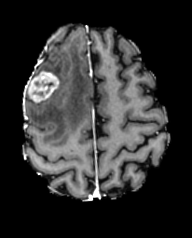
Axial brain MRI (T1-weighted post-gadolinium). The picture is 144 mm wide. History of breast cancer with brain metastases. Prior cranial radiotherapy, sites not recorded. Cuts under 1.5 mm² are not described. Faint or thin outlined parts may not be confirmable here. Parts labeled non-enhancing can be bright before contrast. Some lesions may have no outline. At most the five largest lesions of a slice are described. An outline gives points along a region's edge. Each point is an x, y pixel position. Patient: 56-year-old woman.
An enhancing mass, 38 × 23 mm, lies in the right frontal lobe. It has a non-enhancing center. Location in the picture: outline 34,71 33,79 42,71 52,72 59,78 60,85 48,99 39,103 30,100 27,92 25,96 25,114 22,109 23,92.